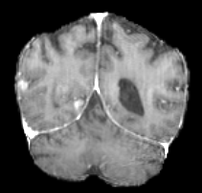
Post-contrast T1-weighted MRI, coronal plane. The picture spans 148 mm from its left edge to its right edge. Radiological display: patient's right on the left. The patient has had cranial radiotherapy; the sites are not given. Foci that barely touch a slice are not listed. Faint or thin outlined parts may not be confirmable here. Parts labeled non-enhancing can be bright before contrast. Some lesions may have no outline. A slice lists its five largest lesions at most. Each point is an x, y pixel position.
{"lesions on this slice": 2, "lesion 1": "enhancing nodule in the right temporoparietal region, 11 × 9 mm; (22, 84)", "lesion 2": "metastatic lesion in the right parieto-occipital region, 9 × 6 mm; (78, 103)"}